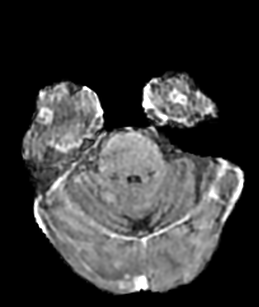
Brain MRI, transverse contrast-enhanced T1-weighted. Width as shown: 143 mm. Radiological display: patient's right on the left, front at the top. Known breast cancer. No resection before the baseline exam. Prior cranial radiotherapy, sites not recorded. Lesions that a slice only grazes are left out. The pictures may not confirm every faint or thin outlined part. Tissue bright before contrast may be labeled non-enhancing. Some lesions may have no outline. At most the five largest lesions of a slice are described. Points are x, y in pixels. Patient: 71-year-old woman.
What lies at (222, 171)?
There is an enhancing lesion in the left temporal lobe, measuring 4 mm.